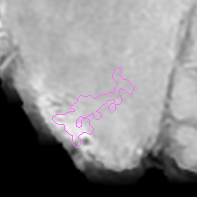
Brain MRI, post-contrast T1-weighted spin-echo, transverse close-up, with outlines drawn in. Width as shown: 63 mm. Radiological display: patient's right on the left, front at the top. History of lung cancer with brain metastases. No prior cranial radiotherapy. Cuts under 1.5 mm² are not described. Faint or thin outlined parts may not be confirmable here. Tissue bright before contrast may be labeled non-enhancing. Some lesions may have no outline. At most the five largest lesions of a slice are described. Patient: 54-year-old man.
Magenta: tumor.
- Enhancing tissue at the cavity margin, 29 mm long and up to 6 mm thick, lies in the right parietal lobe. It is faint on this slice.